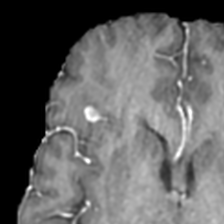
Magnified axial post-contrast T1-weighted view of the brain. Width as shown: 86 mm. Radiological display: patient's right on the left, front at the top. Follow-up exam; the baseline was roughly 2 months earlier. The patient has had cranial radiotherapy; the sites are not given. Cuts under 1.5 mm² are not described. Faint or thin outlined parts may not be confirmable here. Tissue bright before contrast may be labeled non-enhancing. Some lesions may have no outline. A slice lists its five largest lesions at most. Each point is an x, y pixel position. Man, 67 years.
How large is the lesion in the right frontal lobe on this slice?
About 9 × 7 mm.
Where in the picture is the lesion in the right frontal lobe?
(91, 113).
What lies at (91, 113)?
A metastasis in the right frontal lobe measures 9 × 7 mm. It has a part labeled non-enhancing.